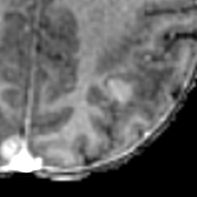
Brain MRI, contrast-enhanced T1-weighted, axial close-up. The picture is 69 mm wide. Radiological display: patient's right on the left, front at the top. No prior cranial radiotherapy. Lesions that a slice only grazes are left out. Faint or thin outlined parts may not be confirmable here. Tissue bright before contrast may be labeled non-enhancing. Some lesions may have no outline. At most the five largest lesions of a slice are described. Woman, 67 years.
There is an enhancing metastasis in the right parieto-occipital region, measuring 10 × 8 mm in the part shown. There is a metastatic lesion in the left parietal lobe, measuring 10 × 8 mm.